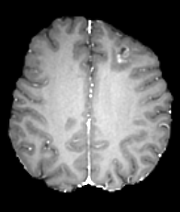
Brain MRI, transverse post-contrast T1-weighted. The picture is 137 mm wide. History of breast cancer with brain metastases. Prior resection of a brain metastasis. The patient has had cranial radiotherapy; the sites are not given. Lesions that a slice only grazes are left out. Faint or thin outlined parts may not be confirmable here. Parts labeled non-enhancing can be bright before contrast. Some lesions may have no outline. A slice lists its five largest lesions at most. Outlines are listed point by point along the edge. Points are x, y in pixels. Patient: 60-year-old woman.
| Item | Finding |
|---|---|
| Cavity | in the left frontal lobe, 16 × 13 mm; outline 121,47 133,48 133,50 135,51 135,58 132,65 123,65 126,61 122,60 121,55 117,53 |
| Lesion 1 | enhancing tissue at the cavity margin in the left frontal lobe, 10 × 7 mm; outline 117,53 122,55 122,58 124,60 126,60 126,63 117,63 116,57 |